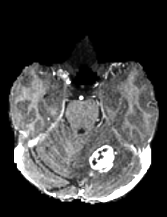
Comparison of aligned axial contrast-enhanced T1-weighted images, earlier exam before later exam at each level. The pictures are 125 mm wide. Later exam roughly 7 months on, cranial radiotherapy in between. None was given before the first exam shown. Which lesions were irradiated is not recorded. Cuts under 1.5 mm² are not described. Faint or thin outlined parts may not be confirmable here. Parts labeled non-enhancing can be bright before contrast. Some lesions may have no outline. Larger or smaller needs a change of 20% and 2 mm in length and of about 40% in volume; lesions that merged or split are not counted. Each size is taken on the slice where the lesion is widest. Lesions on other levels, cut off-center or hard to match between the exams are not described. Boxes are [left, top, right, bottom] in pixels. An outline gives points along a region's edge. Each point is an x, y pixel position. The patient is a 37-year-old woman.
Level 1, earlier: lesion in the left cerebellar hemisphere, 30 mm, parts at outline 103,145 110,145 113,148 113,151 115,152 115,160 113,161 113,167 108,172 98,173 91,169 91,166 89,165 89,157 97,148 102,147 and outline 91,171 94,172 94,176 89,176.
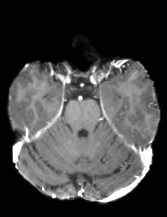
Level 1, later: the lesion in the left cerebellar hemisphere has a volume of 0.01 mL, previously 4.7 mL, parts at (106, 156) and outline 108,160 108,162 105,164 105,162 106,162.
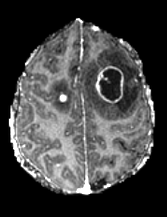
Level 2, earlier: lesion in the left frontal lobe, 29 mm, outline 108,65 116,66 124,75 123,97 119,103 107,103 98,96 94,87 98,73; lesion in the right parietal lobe, 4 mm, box [56, 164, 60, 166].
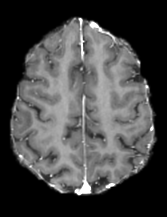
Level 2, later: the lesion in the left frontal lobe has no outline now; it measured 29 mm; the lesion in the right parietal lobe is not outlined any more (4 mm before).
Findings: Among the lesions described: two no longer outlined.